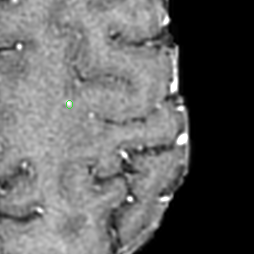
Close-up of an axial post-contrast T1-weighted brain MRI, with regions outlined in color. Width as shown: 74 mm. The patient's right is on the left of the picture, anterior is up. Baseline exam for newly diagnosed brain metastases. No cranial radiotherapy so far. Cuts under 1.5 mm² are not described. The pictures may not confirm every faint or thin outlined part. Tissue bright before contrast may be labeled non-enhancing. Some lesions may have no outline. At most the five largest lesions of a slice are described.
Green: tumor.
In the left frontoparietal region there is an enhancing nodule, 2 mm.